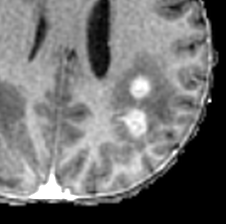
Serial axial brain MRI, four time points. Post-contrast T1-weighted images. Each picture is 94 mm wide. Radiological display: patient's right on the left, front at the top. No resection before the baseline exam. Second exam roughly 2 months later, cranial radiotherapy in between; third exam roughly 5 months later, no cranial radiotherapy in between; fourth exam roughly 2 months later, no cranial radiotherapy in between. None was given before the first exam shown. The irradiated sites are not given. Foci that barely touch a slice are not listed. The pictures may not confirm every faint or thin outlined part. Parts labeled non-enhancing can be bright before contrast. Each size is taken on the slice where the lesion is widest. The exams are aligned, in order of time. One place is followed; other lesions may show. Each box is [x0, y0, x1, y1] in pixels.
First exam: 11 × 10 mm, 0.49 mL, box [129, 75, 151, 99].
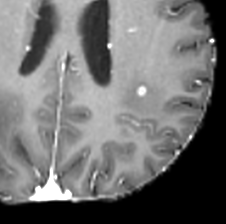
Second exam: 6 × 5 mm, 0.07 mL, box [136, 85, 146, 97].
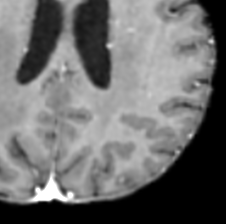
Third exam: 2 mm, 0.004 mL, faint, box [146, 94, 151, 97].
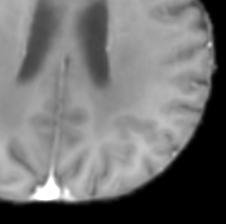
Fourth exam: no lesion outlined at this place.
The images follow a lesion in the left frontoparietal region. On the second exam, it is smaller: 6 mm, previously 11 mm. On the third exam, it decreased from 6 to 2 mm (volume 0.07 to 0.004 mL). On the fourth exam, it is no longer outlined (previously 2 mm).